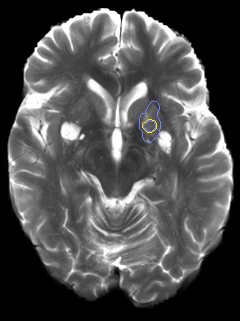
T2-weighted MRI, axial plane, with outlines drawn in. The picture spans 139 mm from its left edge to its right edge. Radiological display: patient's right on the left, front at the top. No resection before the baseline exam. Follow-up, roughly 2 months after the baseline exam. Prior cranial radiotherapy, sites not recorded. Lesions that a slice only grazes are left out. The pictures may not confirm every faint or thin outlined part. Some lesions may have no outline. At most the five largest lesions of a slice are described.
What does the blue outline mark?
Edema, covering 1.5 cm² of this slice.
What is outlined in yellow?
A lesion, 8 × 8 mm, lies in the left deep gray matter.